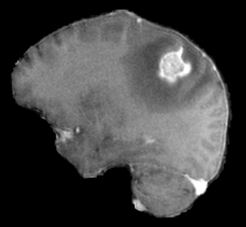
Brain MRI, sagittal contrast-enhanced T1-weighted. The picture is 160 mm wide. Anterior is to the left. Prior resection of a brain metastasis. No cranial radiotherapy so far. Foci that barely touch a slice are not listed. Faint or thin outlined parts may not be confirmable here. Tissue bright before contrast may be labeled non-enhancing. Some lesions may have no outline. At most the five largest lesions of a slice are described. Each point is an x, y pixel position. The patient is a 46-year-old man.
- An enhancing lesion in the right frontoparietal region measures 27 × 24 mm. Position: (172, 67).